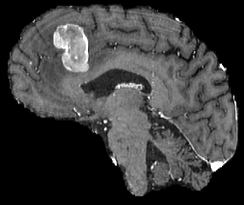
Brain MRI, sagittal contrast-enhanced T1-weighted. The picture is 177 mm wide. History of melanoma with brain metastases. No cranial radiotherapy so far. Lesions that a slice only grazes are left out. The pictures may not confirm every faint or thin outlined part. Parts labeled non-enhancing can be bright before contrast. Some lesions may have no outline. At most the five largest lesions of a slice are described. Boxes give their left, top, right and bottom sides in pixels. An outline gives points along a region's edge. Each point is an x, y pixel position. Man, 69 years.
- This slice shows two metastases.
- An enhancing nodule in the paramedian frontal region measures 4 mm. Position: box left=29, top=61, right=33, bottom=66.
- In the left cerebral hemisphere there is a metastatic lesion, 39 × 27 mm. It has a part labeled non-enhancing. In the picture: outline (65, 23) (81, 24) (89, 36) (88, 73) (66, 70) (61, 63) (62, 51) (52, 45) (53, 32).